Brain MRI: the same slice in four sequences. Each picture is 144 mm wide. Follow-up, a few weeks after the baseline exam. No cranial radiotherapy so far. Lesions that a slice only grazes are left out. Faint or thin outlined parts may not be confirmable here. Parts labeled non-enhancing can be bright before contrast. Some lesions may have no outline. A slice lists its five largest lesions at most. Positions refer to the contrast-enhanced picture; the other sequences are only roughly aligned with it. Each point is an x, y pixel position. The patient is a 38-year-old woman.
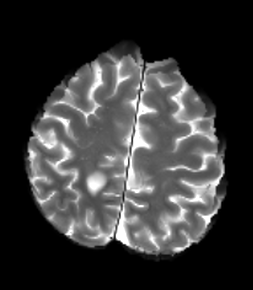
T2-weighted image.
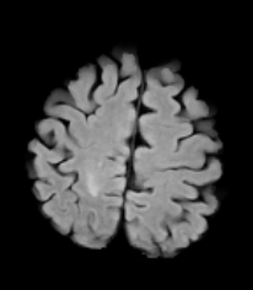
T2 FLAIR image.
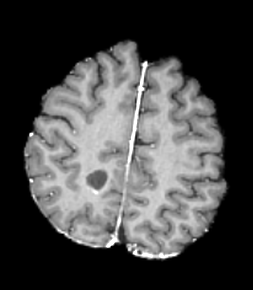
Post-contrast T1-weighted image.
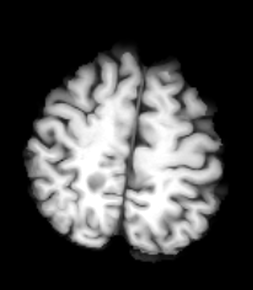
Unenhanced T1-weighted image.
Postoperative cavity in the right cerebral hemisphere, 13 × 11 mm. Position: (98, 179). Enhancement along the surgical cavity, 13 mm long and up to 3 mm thick, lies in the right cerebral hemisphere. It is faint on this slice. Position: (96, 191). Enhancement along the surgical cavity, 5 mm, lies in the right parietal lobe. Its enhancement is faint at this level. Location in the picture: (92, 171).